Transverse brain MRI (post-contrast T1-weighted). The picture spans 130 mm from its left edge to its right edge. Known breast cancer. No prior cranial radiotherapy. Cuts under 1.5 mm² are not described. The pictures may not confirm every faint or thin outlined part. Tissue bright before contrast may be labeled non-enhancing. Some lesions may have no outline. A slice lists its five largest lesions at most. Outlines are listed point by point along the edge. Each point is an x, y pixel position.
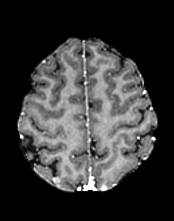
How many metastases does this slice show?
One: 7 × 6 mm in the right parietal lobe.
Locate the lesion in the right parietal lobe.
Outline 54,177 60,178 60,183 59,185 56,185 55,183 53,182 53,178.
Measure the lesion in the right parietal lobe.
About 7 × 6 mm.